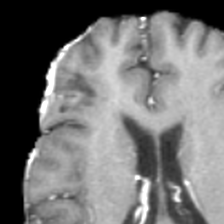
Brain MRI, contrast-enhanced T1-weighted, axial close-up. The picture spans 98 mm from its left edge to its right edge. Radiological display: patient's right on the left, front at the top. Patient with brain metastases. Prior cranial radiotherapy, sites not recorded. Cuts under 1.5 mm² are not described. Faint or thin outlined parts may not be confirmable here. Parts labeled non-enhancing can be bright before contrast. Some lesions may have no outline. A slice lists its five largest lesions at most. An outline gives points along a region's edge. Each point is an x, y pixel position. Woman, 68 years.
A resection cavity of 20 × 17 mm lies in the right frontal lobe. Position: outline 73,70 81,70 84,73 96,95 90,102 81,102 84,94 77,92 73,97 73,103 65,107 66,102 62,101 62,97 57,95 55,91 55,76 57,73 71,73. Enhancing tissue at the cavity margin, 15 × 7 mm in two parts, lies in the right frontal lobe. It is faint on this slice. Position: parts at outline 51,92 56,94 55,102 51,101 and outline 75,92 84,92 84,97 77,102 73,101.